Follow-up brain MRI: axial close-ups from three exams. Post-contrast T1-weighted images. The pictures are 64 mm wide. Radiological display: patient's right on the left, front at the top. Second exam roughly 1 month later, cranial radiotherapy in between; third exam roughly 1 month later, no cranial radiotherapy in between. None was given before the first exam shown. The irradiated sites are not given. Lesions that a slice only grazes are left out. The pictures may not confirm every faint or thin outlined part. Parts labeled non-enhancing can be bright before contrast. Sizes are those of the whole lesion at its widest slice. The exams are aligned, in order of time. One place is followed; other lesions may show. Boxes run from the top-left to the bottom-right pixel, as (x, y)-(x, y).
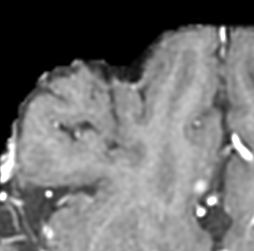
First exam: 4 mm, 0.02 mL, box (194, 180)-(205, 194).
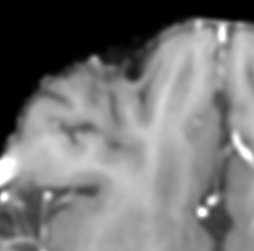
Second exam: no lesion outlined at this place.
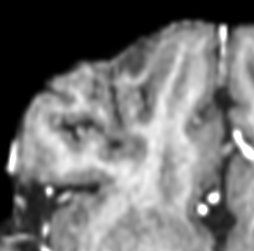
Third exam: no lesion outlined at this place.
The images follow a metastasis near the midline. On the second exam, it has no outline now; it measured 4 mm. On the third exam, it still has no outline.